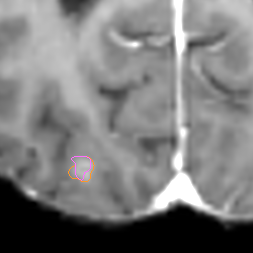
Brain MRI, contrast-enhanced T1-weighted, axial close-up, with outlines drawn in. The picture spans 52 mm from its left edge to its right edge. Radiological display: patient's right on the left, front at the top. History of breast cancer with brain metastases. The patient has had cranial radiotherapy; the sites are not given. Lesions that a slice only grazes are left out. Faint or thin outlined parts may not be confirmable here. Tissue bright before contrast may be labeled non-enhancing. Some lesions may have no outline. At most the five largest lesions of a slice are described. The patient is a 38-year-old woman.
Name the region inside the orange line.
A metastasis in the right parieto-occipital region measures 6 × 6 mm. It has a part labeled non-enhancing.
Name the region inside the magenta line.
The part labeled non-enhancing, 5 × 4 mm.